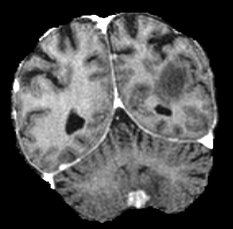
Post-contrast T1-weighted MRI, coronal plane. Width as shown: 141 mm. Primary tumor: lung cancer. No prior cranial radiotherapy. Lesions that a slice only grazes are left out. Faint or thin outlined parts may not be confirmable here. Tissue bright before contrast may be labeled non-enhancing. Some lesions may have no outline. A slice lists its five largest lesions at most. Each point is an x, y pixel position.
Two lesions are outlined on this slice. There is an enhancing metastasis in the paramedian parietal region, measuring 4 mm. In the picture: (114, 56). In the cerebellum near the midline there is an enhancing metastasis, 14 × 11 mm. It is partly non-enhancing. Location in the picture: (139, 198).